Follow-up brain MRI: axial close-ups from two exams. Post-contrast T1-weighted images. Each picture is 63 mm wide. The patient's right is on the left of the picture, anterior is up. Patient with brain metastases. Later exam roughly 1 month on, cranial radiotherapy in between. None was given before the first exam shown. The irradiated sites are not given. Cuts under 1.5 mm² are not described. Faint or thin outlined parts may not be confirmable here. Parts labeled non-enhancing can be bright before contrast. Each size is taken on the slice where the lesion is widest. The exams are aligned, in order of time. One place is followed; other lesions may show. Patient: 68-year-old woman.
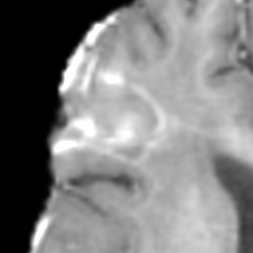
First exam: 30 × 27 mm, 2.2 mL in two parts.
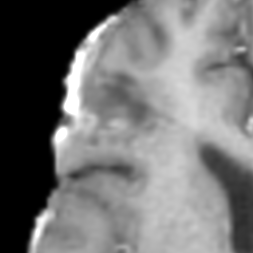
Second exam: 19 × 8 mm, 0.40 mL, faint.
Target: enhancing tissue at the cavity margin in the right frontal lobe. On the second exam, it has a volume of 0.40 mL, previously 2.2 mL.